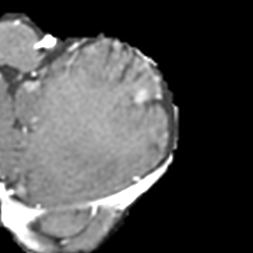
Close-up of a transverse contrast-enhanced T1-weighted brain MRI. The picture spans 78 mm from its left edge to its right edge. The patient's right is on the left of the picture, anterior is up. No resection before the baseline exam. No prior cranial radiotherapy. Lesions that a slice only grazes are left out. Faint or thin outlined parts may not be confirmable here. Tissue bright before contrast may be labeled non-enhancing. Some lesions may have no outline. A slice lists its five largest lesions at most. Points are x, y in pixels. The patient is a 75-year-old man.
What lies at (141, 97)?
An enhancing lesion in the left cerebellar hemisphere measures 5 × 4 mm.
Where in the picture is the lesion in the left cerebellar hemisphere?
(141, 97).
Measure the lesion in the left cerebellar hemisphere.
About 5 × 4 mm.